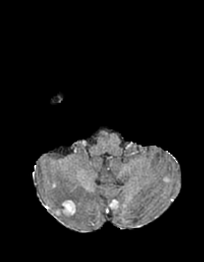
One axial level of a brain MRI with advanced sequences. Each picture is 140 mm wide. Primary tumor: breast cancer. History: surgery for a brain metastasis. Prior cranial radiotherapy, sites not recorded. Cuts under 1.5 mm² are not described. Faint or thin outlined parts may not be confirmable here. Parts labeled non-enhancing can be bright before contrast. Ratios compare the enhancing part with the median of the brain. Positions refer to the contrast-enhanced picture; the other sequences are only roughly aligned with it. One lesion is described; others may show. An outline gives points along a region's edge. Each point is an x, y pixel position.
T1-weighted post-gadolinium image.
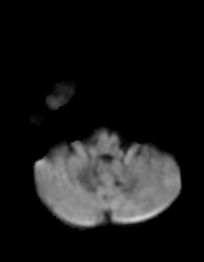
Diffusion-weighted image.
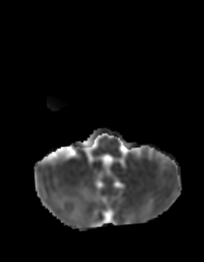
ADC map.
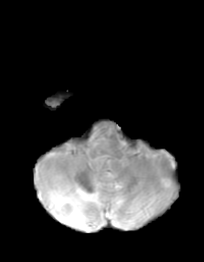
Susceptibility-weighted image.
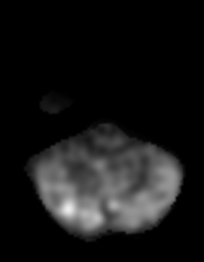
Arterial spin labeling perfusion image.
Findings: In the right cerebellar hemisphere there is a metastatic lesion, 16 × 12 mm in two parts. Position: parts at outline 56,211 60,211 59,216 56,216 and outline 64,201 73,201 75,203 76,212 74,216 65,216 61,210 63,208 62,204. The ADC of the enhancing part is about 1.0 times that of brain. There is no marked susceptibility signal loss in it. The ASL signal of the enhancing part is about 2.3 times that of brain.